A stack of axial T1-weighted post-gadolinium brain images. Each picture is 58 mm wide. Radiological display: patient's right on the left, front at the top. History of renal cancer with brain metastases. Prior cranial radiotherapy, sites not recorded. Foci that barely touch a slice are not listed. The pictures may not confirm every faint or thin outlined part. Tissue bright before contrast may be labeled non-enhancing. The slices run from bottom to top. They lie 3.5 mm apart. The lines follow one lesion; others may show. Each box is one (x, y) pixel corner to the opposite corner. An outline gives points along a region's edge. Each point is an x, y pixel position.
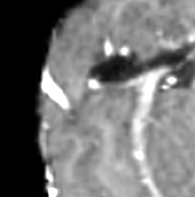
Slice 1: the lesion has no outline here.
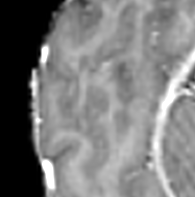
Slice 2: 22 mm long and up to 3 mm thick, box (30, 71) to (41, 144).
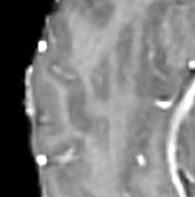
Slice 3: 15 mm long and up to 2 mm thick, box (25, 66) to (32, 115).
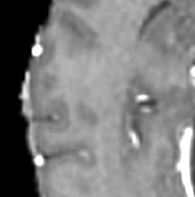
Slice 4: 14 mm long and up to 3 mm thick, box (19, 72) to (32, 119).
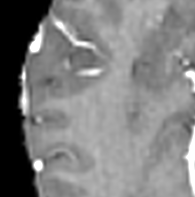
Slice 5: 14 mm long and up to 4 mm thick, box (18, 67) to (30, 115).
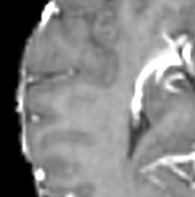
Slice 6: 26 mm from end to end in two parts, parts at outline 19,81 25,82 23,111 25,113 25,142 30,146 29,158 25,157 23,151 23,113 17,111 16,88 and box (18, 70) to (25, 77).
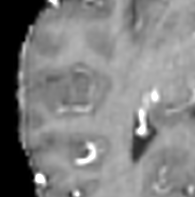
Slice 7: 7 × 3 mm, faint, box (16, 86) to (25, 109).
The images show a thin, surface-based enhancing metastasis over the right temporal region. It extends over 26 mm in the axial plane and 20 mm in height; volume 0.53 mL.